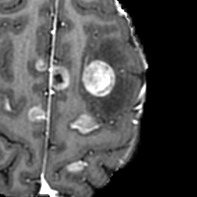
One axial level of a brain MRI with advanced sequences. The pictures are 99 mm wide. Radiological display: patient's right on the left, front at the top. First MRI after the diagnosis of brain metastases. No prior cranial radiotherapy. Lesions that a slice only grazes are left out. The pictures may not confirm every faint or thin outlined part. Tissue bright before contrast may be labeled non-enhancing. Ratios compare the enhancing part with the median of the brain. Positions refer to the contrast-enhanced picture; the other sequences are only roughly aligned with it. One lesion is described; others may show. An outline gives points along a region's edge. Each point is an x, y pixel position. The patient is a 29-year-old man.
T1-weighted post-gadolinium image.
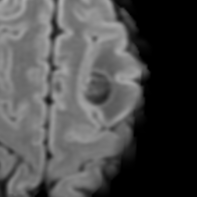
Diffusion-weighted image.
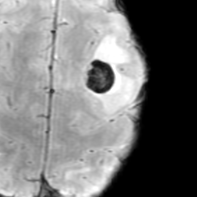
Susceptibility-weighted image.
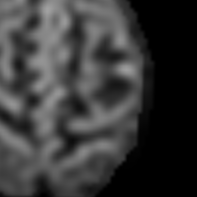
ASL perfusion image.
- A metastatic lesion in the left frontal lobe measures 20 × 17 mm. Location in the picture: outline (94, 60) (105, 61) (110, 64) (116, 74) (116, 83) (113, 90) (105, 98) (97, 98) (91, 95) (85, 90) (82, 82) (85, 66).
- The ASL signal of the enhancing part is about 0.9 times that of brain.